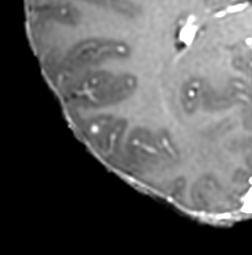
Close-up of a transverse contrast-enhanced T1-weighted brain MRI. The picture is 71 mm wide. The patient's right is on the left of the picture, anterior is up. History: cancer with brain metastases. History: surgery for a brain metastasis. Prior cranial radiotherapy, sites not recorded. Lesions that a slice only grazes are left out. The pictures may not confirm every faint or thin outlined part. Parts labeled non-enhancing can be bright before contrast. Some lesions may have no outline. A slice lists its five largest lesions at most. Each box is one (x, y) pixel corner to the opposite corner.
- A metastasis, 3 mm, lies in the right cerebral hemisphere. Position: box (90, 125) to (101, 135).